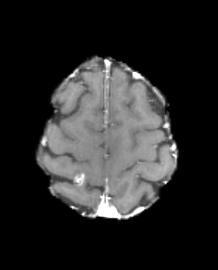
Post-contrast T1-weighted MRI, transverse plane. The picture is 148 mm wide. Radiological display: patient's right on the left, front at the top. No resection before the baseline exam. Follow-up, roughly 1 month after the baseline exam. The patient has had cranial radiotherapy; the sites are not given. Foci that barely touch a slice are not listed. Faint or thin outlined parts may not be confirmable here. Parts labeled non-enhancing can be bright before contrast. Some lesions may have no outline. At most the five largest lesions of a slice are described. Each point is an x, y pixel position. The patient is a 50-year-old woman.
An enhancing nodule in the right parietal lobe measures 11 × 9 mm. In the picture: (80, 178).